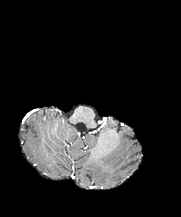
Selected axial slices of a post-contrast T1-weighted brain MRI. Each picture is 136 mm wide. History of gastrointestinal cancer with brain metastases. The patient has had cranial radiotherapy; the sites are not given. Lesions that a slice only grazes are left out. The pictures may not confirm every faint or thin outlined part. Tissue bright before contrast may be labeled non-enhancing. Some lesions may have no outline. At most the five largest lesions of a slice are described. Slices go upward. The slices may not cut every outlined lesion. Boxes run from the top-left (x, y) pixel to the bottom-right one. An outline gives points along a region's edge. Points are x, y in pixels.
Slice 1: No lesion marked on this slice.
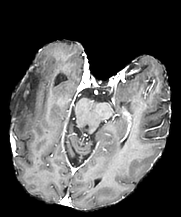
Slice 2: Enhancement along the surgical cavity in the right temporal lobe, 3 mm, box (26, 91) to (29, 94); surgical cavity in the right temporal lobe, 35 × 10 mm; outline 33,73 39,79 39,85 36,93 36,110 34,113 28,115 26,117 26,119 24,119 25,117 22,114 22,109 26,103 26,95 31,90 30,83 31,82 31,76.
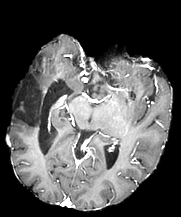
Slice 3: Surgical cavity in the right temporal lobe, 41 × 25 mm; outline 29,74 37,78 40,88 44,94 40,107 41,120 37,128 29,126 14,116 14,110 16,108 19,108 23,113 26,113 24,96 29,85.
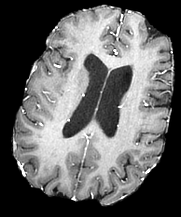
Slice 4: No lesion marked on this slice.
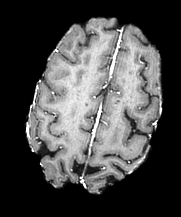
Slice 5: No lesion marked on this slice.
- Surgical cavity in the right temporal lobe, 41 × 25 mm, with 0.008 mL of enhancing tissue at its margin.